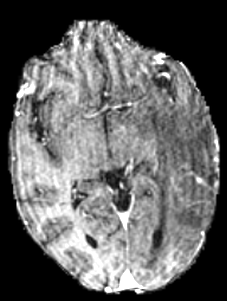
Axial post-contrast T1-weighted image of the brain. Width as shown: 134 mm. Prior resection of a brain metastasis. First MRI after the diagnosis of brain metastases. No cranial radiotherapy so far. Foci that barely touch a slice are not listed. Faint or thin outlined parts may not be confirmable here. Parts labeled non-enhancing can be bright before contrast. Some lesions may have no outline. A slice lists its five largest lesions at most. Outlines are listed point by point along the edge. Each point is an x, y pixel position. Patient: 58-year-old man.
Postoperative cavity in the left temporal lobe, 27 × 18 mm. Position: outline (184, 175) (194, 175) (202, 179) (206, 187) (214, 189) (217, 201) (179, 201) (175, 183) (180, 181). Enhancement along the surgical cavity, 30 × 20 mm in five parts, lies in the left temporal lobe. Position: largest parts at outline (184, 162) (189, 163) (191, 169) (199, 178) (195, 178) (192, 175) (185, 175) (181, 181) (175, 184) (175, 189) (178, 193) (175, 194) (170, 189) (170, 176) (174, 172) (177, 172) (178, 166) (180, 166) and outline (182, 201) (189, 201) (190, 202) (197, 202) (198, 201) (201, 201) (201, 205) (191, 205) (190, 206) (187, 206) (184, 202) and outline (200, 178) (203, 179) (205, 179) (205, 180) (207, 182) (208, 182) (208, 184) (209, 187) (205, 187) (205, 184) (203, 182) (202, 182) (202, 180).